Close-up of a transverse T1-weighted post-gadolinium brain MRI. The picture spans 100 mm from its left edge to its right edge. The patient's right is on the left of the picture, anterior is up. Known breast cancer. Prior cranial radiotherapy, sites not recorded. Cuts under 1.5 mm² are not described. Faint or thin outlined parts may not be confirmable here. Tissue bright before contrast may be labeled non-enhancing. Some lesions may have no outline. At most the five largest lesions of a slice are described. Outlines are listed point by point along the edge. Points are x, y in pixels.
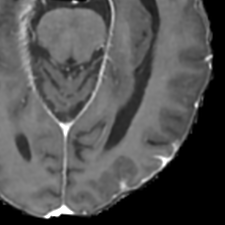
Over the left parieto-occipital region there is a sheet-like enhancing lesion, 32 mm from end to end in four parts. Location in the picture: largest parts at outline 123,181 129,189 127,191 122,191 120,188 120,183 and (144, 180) and outline 157,154 161,154 164,156 170,156 173,155 173,159 172,159 170,162 169,162 166,166 162,169 162,170 158,170 162,163 162,162 159,159 156,159 155,158 155,155.